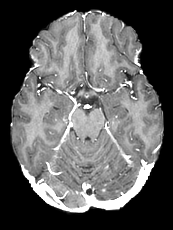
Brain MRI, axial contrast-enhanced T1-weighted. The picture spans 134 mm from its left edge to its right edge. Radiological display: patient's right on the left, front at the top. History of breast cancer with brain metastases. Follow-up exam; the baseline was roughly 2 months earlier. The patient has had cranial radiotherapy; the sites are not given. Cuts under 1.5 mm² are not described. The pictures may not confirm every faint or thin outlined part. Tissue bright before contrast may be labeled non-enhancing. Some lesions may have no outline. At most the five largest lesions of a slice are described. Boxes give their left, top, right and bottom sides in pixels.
- A metastasis, 4 mm, lies near the tentorium on the left. Position: box left=101, top=188, right=106, bottom=192.
- An enhancing lesion, 3 mm, lies in the left posterior fossa. Location in the picture: box left=103, top=184, right=107, bottom=187.
- There is an enhancing nodule in the left cerebellar hemisphere, measuring 2 mm. Location in the picture: box left=106, top=166, right=108, bottom=168.
- There is a faint lesion in the left temporal lobe, measuring 2 mm. In the picture: box left=144, top=124, right=146, bottom=126.